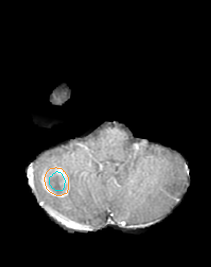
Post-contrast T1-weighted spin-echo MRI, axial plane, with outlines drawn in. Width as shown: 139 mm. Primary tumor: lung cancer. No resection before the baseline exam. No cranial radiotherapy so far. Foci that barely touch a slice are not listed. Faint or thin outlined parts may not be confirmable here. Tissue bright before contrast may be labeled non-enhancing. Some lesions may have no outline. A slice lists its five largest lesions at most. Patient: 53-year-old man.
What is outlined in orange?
There is a ring-enhancing metastasis near the tentorium on the right, measuring 19 × 16 mm. It is ring-enhancing.
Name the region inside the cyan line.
The non-enhancing core, 12 × 10 mm.